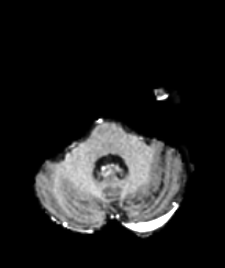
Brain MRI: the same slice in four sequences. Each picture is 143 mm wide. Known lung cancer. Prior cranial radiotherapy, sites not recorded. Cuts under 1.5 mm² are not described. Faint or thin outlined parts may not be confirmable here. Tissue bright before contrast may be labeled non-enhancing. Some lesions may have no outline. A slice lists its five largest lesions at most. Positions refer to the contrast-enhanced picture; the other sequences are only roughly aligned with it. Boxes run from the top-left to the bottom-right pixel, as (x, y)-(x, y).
Post-contrast T1-weighted image.
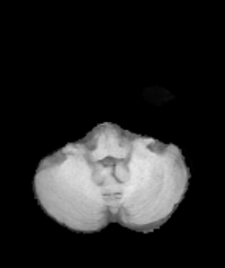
Unenhanced T1-weighted image.
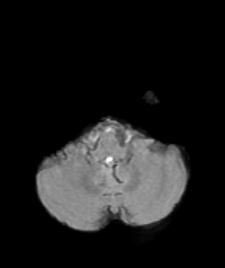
FLAIR image.
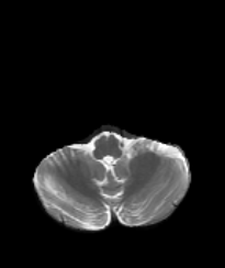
T2-weighted image.
There is a metastasis in the cerebellum near the midline, measuring 8 × 7 mm. A non-enhancing core lies within it. Position: box (102, 166)-(113, 176).